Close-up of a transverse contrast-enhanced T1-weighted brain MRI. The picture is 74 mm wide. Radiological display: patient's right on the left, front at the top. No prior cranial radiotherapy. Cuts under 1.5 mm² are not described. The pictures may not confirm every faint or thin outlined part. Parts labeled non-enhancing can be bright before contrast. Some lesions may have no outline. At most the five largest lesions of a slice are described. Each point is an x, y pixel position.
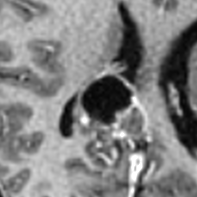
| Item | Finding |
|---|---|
| Cavity | in the right cerebral hemisphere, 33 × 25 mm; parts at (107, 101) and (97, 161) |
| Lesion 1 | enhancement along the surgical cavity in the right cerebral hemisphere, 5 mm; (85, 120) |
| Lesion 2 | enhancement along the surgical cavity in the right parieto-occipital region, 12 × 7 mm in two parts; parts at (94, 168) and (108, 162) |
| Lesion 3 | enhancing tissue at the cavity margin in the right parietal lobe, 2 mm; (99, 144) |
| Lesion 4 | enhancing tissue at the cavity margin near the midline, 11 mm long and up to 2 mm thick; (136, 100) |